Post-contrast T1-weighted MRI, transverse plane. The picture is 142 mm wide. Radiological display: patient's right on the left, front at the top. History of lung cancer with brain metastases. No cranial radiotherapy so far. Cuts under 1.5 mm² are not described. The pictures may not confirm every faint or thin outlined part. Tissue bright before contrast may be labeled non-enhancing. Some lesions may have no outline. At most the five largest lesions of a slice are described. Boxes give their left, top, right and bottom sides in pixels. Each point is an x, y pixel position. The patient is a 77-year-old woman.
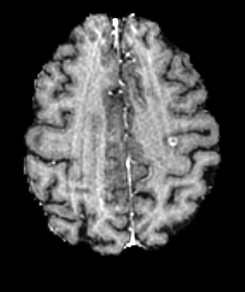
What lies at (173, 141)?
An enhancing metastasis, 7 × 6 mm, lies in the left frontal lobe.
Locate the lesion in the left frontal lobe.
Box left=167, top=137, right=178, bottom=146.